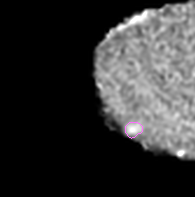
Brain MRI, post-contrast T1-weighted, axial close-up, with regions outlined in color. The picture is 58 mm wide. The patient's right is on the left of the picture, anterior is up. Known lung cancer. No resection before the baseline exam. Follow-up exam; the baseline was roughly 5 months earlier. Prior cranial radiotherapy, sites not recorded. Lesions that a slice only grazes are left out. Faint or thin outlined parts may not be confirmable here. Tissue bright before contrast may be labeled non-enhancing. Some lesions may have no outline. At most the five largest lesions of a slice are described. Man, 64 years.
Magenta: tumor.
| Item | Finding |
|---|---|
| Lesion 1 | metastasis in the right cerebellar hemisphere, 5 × 4 mm |